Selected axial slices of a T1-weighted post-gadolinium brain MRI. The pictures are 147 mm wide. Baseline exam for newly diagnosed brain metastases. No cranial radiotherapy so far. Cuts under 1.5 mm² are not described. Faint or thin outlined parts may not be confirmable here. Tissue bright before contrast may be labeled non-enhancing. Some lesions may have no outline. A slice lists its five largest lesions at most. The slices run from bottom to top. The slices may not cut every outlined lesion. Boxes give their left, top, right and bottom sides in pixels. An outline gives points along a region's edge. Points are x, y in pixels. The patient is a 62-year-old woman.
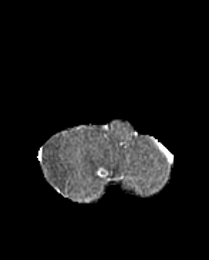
Slice 1: Enhancing nodule in the right medial cerebellum, 10 × 9 mm.
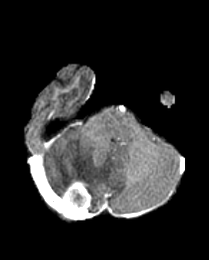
Slice 2: Metastasis in the right cerebellar hemisphere, 25 × 21 mm.
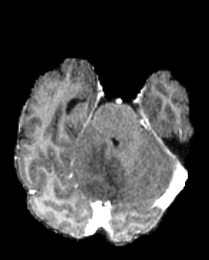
Slice 3: No lesion marked on this slice.
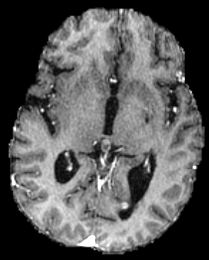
Slice 4: Enhancing nodule in the left occipital lobe, 6 × 6 mm.
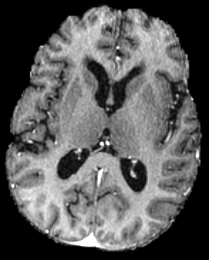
Slice 5: No metastasis recorded here.
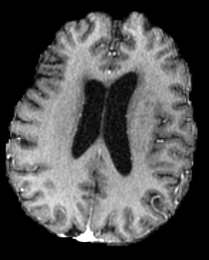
Slice 6: No metastasis recorded here.
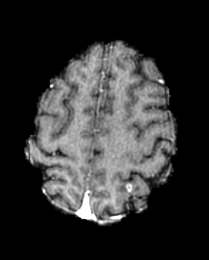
Slice 7: Enhancing metastasis in the left parietal lobe, 7 × 6 mm.
{"metastases": "4, total 4.3 mL", "largest by volume": "25 × 21 mm in the right cerebellar hemisphere", "compartments": "2 supratentorial, 2 infratentorial"}